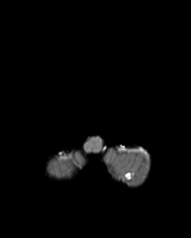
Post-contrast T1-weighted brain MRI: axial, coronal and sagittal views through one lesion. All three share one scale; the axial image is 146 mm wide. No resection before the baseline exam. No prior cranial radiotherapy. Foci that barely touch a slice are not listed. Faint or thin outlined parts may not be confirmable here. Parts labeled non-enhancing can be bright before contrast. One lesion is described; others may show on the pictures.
Axial: 11 × 8 mm.
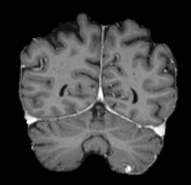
Coronal: 10 × 8 mm.
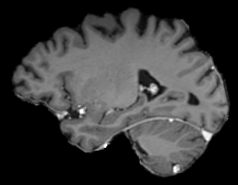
Sagittal: 10 × 8 mm.
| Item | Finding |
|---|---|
| Lesion | metastatic lesion in the left cerebellar hemisphere |
| Size | 11 × 8 mm axial, 9 mm high, 0.28 mL |
| Part labeled non-enhancing | 84% |